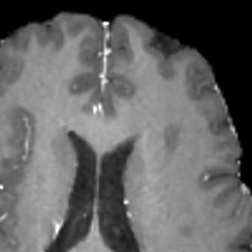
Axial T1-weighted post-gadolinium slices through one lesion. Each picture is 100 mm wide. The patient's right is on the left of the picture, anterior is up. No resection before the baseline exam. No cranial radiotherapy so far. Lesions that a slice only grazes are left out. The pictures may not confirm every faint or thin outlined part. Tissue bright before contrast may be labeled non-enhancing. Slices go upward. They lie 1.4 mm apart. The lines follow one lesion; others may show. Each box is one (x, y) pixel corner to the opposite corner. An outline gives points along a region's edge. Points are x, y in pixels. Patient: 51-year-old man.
Slice 1: the lesion has no outline here.
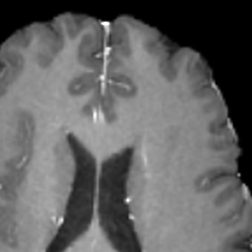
Slice 2: 2 mm, faint, box (123, 84) to (129, 89).
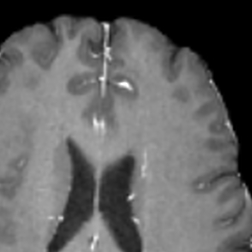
Slice 3: 7 × 5 mm, outline 122,81 132,83 133,90 130,90 128,93 119,90 117,83.
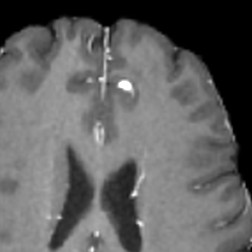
Slice 4: 8 × 5 mm, with a non-enhancing core, outline 118,81 132,83 134,94 122,93 116,87.
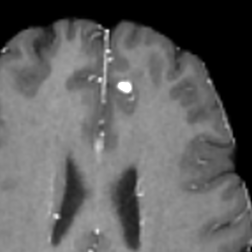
Slice 5: 10 × 7 mm, with a non-enhancing core, outline 118,81 132,83 134,100 129,100 130,97 128,95 118,93 116,89.
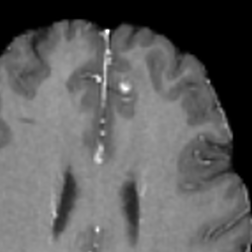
Slice 6: 7 × 5 mm, with a non-enhancing core, outline 118,83 127,83 132,88 132,95 118,93.
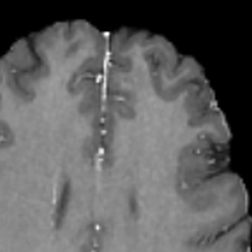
Slice 7: 6 × 4 mm, with a non-enhancing core, outline 119,88 132,88 132,95 118,93.
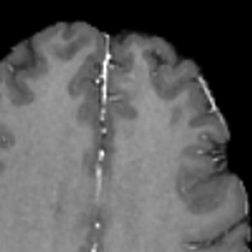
Slice 8: the lesion has no outline here.
There is a ring-enhancing metastasis in the left frontal lobe. It measures 10 × 7 mm in the axial plane and 8 mm in total height, with a volume of 0.17 mL. About 47% of the lesion does not enhance.